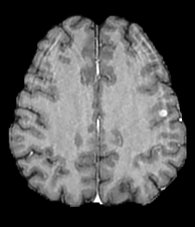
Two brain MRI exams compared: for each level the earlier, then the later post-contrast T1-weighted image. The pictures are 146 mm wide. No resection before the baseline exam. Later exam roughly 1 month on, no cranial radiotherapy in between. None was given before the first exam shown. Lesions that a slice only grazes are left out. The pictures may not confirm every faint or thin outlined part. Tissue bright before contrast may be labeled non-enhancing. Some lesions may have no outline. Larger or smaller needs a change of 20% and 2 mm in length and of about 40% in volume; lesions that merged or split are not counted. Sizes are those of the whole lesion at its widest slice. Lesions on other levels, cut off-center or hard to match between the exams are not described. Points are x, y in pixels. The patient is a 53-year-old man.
Level 1, earlier: no outline yet at the place of the later lesion.
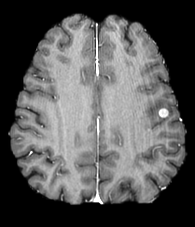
Level 1, later: the lesion in the left frontoparietal region is new, measuring 3 mm, (148, 130).
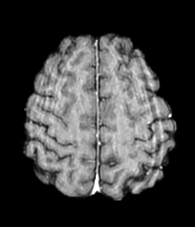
Level 2, earlier: lesion in the left frontoparietal region, 4 mm, (148, 122).
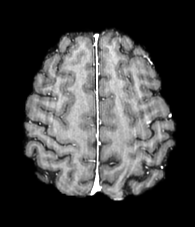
Level 2, later: the lesion in the left frontoparietal region measures 5 mm against 4 mm before (volume 0.02 to 0.03 mL), (150, 121).
- Among the lesions described: one new.